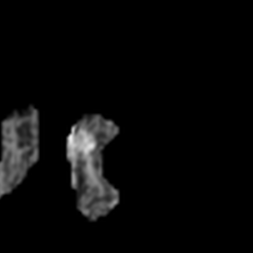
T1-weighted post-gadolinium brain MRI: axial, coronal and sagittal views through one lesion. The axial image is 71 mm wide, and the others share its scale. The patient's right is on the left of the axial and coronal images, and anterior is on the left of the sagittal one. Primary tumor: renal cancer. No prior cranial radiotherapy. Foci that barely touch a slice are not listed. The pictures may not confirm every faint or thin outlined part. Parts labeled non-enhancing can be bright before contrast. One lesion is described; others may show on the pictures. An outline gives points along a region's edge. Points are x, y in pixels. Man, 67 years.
Axial: 7 × 7 mm, outline 80,129 86,129 97,140 89,154 78,152 74,146 74,135.
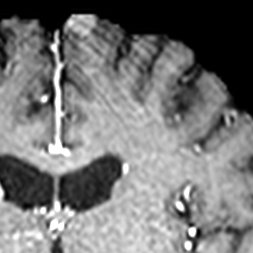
Coronal: 8 × 6 mm, outline 78,14 91,14 97,18 96,27 89,34 80,34 72,28.
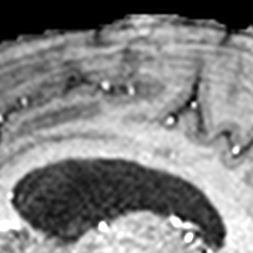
Sagittal: 7 × 6 mm, outline 133,14 146,14 153,19 148,34 137,34 129,20.
The images show an enhancing nodule at the surface of the left frontal region. It measures 7 × 7 mm in the axial plane and 6 mm in total height, with a volume of 0.13 mL.